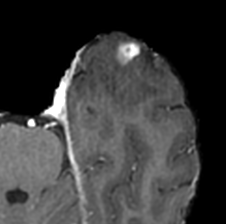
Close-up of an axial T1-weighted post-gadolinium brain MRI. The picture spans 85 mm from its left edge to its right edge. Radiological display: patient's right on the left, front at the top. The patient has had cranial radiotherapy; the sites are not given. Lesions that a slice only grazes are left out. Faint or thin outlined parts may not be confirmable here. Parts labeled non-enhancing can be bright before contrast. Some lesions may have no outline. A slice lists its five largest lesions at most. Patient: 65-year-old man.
There is an enhancing lesion in the left temporal lobe, measuring 11 × 9 mm.